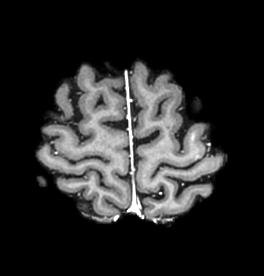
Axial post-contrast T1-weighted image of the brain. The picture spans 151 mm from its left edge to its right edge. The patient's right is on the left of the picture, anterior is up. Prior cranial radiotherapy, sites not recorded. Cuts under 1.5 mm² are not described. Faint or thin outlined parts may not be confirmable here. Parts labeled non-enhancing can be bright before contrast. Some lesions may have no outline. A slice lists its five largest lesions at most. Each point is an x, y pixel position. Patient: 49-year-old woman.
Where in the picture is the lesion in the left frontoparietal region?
(197, 155).
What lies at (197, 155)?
A metastasis, 4 mm, lies in the left frontoparietal region.
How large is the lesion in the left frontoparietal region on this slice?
About 4 mm.